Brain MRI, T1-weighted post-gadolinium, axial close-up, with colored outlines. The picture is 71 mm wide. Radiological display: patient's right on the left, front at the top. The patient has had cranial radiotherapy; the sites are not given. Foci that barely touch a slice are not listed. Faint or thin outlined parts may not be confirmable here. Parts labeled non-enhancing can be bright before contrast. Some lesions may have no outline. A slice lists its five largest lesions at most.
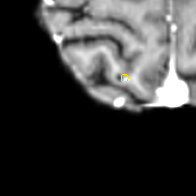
Yellow: tumor.
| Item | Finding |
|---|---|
| Lesion 1 | metastasis in the right parietal lobe, 3 mm |